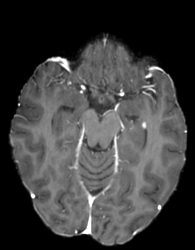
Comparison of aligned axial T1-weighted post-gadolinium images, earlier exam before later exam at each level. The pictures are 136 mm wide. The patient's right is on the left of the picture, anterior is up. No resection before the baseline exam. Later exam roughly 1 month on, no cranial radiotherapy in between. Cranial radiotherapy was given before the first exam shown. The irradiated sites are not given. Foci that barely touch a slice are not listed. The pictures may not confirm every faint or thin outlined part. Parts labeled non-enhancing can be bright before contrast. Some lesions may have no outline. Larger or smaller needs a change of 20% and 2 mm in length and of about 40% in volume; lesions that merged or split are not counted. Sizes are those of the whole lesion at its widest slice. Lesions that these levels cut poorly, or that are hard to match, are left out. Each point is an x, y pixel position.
Level 1, earlier: lesion in the left cerebral hemisphere, 5 mm, (143, 123).
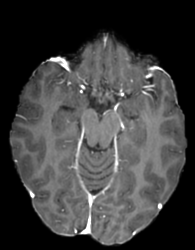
Level 1, later: the lesion in the left cerebral hemisphere has no outline now; it measured 5 mm.
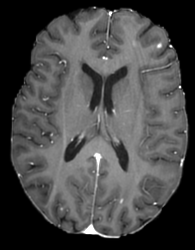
Level 2, earlier: lesion in the left parieto-occipital region, 6 mm, (121, 200); lesion in the left frontal lobe, 5 mm, (159, 46); lesion in the right parieto-occipital region, 3 mm, (61, 208).
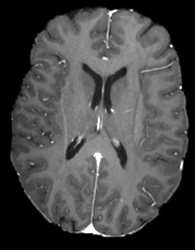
Level 2, later: the lesion in the left parieto-occipital region measures 4 mm against 6 mm before (volume 0.06 to 0.03 mL), (122, 200); the lesion in the left frontal lobe is not outlined any more (5 mm before); the lesion in the right parieto-occipital region has no outline now; it measured 3 mm.
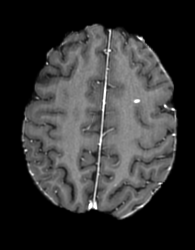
Level 3, earlier: lesion in the left frontal lobe, 6 mm, (135, 101); lesion in the left parietal lobe, 4 mm, (115, 185).
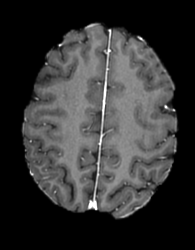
Level 3, later: the lesion in the left frontal lobe is not outlined any more (6 mm before); the lesion in the left parietal lobe has no outline now; it measured 4 mm.
Findings: Among the lesions described: five no longer outlined.